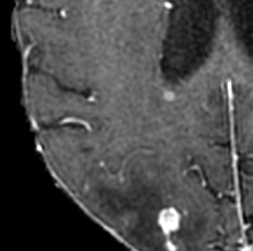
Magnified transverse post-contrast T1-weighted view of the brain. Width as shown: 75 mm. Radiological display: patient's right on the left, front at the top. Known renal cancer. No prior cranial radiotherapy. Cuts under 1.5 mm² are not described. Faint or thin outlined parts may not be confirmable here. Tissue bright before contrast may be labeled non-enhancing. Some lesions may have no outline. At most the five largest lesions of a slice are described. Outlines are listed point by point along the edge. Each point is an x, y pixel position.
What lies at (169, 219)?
An enhancing metastasis in the right parieto-occipital region measures 14 × 7 mm in the part shown.
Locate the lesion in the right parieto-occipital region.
Outline 171,205 181,215 181,228 171,236 178,250 165,250 165,237 158,226 160,211.